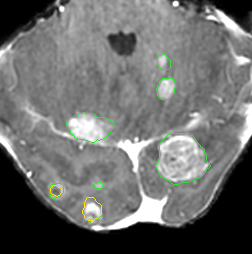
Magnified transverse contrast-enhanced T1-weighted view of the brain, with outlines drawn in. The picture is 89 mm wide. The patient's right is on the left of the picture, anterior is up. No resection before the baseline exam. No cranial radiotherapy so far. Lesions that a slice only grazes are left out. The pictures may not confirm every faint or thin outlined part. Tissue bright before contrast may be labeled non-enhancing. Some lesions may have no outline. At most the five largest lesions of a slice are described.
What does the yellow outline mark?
The part labeled non-enhancing, 8 × 7 mm.
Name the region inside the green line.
A ring-enhancing metastasis near the tentorium on the right measures 6 × 5 mm. It enhances as a rim around a non-enhancing center. There is an enhancing lesion in the right cerebellar hemisphere, measuring 17 × 10 mm. There is a metastatic lesion in the right occipital lobe, measuring 9 × 7 mm. It has a part labeled non-enhancing. A metastasis, 20 × 18 mm, lies near the tentorium on the left. In the left cerebellar hemisphere there is an enhancing metastasis, 8 × 6 mm.